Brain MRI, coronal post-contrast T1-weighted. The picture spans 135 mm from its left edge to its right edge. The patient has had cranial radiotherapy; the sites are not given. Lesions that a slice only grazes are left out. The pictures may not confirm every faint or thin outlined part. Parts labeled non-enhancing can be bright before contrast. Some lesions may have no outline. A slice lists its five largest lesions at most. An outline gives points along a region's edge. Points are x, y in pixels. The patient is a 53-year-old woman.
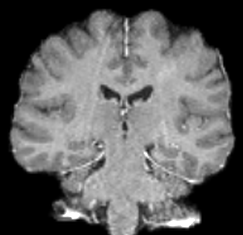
Findings: A lesion in the left frontoparietal region measures 14 × 8 mm. It is faint on this slice. In the picture: outline 162,65 167,65 170,69 175,65 177,71 172,72 168,78 163,81 157,81 156,72 162,72 164,71 161,69.
Impression: Faint lesion in the left frontoparietal region.